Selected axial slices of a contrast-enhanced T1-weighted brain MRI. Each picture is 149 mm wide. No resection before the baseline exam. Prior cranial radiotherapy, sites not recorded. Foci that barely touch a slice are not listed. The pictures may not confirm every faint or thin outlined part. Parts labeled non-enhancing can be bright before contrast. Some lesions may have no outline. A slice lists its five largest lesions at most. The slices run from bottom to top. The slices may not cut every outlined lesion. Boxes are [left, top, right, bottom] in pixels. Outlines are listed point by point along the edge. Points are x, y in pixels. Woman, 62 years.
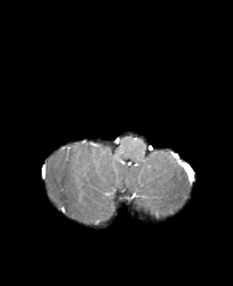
Slice 1: Enhancing metastasis in the right medial cerebellum, 6 × 2 mm, outline 104,193 113,193 110,196 106,196.
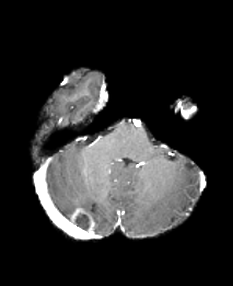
Slice 2: Ring-enhancing lesion in the right cerebellar hemisphere, 18 × 15 mm, outline 77,208 85,208 94,218 95,227 92,233 81,232 71,225 71,215.
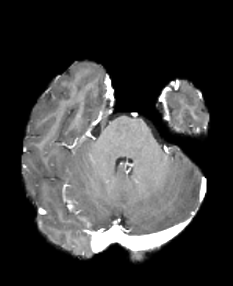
Slice 3: Enhancing metastasis in the right cerebellar hemisphere, 8 × 4 mm, outline 81,218 86,218 89,222 91,222 91,226 90,227 86,226 85,223 81,221.
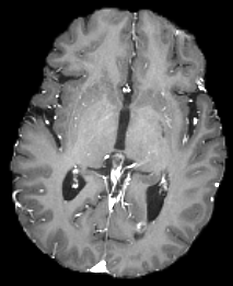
Slice 4: Enhancing lesion in the left occipital lobe, 8 × 7 mm, outline 139,222 145,222 147,224 147,228 143,232 137,232 137,223.
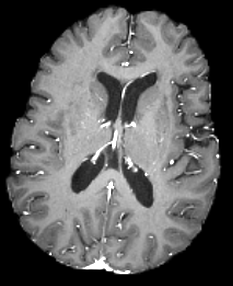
Slice 5: No metastasis recorded here.
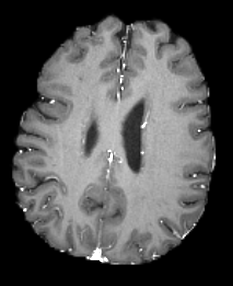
Slice 6: No metastasis is outlined at this level.
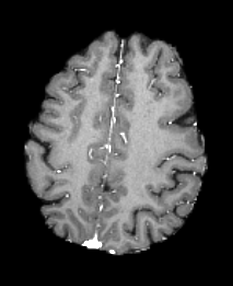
Slice 7: No lesion marked on this slice.
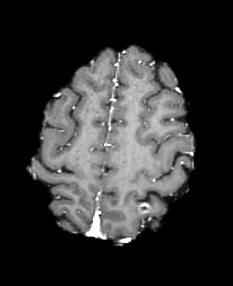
Slice 8: Enhancing metastasis in the left parietal lobe, 9 × 9 mm, outline 143,201 149,203 151,207 150,212 146,215 141,215 137,210.
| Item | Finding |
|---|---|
| Metastases | 4, total 2.4 mL |
| Largest by volume | 18 × 15 mm in the right cerebellar hemisphere |
| Compartments | 2 supratentorial, 2 infratentorial |